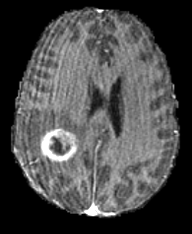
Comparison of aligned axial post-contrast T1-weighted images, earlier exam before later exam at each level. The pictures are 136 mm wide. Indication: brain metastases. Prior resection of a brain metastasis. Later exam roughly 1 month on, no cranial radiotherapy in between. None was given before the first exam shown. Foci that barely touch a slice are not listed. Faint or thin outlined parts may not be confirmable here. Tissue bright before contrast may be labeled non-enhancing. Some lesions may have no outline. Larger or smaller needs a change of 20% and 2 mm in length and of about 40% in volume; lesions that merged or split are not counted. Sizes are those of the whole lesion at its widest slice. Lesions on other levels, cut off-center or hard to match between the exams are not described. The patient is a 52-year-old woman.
Level 1, earlier: lesion in the right frontoparietal region, 28 mm.
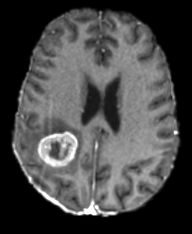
Level 1, later: the lesion in the right frontoparietal region measures 32 mm, previously 28 mm (volume 9.8 to 11 mL).
- Lesions described: one.